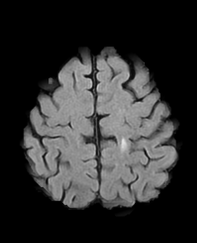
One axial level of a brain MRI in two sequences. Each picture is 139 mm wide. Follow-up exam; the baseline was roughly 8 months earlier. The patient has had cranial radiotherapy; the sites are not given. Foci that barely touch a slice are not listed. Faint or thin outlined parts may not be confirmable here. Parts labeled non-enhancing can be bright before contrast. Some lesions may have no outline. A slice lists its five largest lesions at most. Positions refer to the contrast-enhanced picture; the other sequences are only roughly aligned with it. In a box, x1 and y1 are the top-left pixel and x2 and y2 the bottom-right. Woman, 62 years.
FLAIR image.
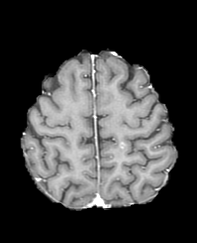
Contrast-enhanced T1-weighted image.
An enhancing nodule in the left frontoparietal region measures 6 × 6 mm. Bright T2/FLAIR signal (edema or treatment change) of 6 × 4 mm is outlined beside it. Position: box x1=120 y1=142 x2=127 y2=149.